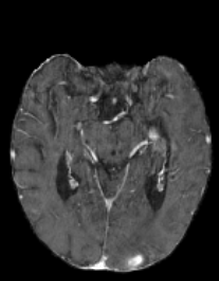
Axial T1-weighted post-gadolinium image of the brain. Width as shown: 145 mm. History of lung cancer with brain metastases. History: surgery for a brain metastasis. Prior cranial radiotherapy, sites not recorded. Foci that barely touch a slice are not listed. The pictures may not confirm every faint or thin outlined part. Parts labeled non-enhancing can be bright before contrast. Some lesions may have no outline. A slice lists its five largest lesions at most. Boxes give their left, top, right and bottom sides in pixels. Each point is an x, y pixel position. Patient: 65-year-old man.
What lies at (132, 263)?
A metastatic lesion in the left parieto-occipital region measures 15 × 10 mm.
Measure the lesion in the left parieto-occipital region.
About 15 × 10 mm.
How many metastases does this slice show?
One: 15 × 10 mm in the left parieto-occipital region.